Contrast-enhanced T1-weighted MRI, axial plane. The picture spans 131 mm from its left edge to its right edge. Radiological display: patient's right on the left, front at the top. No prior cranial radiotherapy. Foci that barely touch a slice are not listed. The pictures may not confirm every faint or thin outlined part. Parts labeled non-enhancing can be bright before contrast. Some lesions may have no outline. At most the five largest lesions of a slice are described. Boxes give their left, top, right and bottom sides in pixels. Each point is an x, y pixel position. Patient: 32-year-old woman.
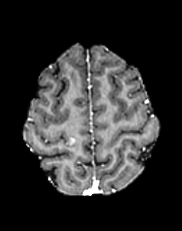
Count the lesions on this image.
One: 7 × 6 mm in the right frontoparietal region.
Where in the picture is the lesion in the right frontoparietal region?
Box left=69, top=137, right=76, bottom=146.